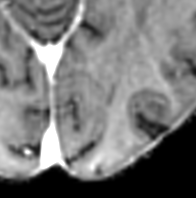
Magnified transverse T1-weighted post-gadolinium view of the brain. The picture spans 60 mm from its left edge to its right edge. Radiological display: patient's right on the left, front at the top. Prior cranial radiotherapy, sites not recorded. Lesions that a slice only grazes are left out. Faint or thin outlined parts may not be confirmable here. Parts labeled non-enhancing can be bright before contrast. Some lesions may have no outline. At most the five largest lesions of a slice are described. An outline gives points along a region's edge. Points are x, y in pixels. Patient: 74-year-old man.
{"lesion 1": "metastatic lesion in the left occipital region, 5 × 2 mm; outline 97,157 100,157 100,160 94,164 94,170 91,171 89,165 93,163"}